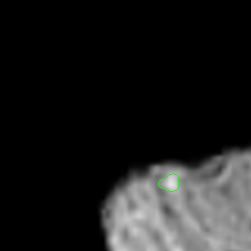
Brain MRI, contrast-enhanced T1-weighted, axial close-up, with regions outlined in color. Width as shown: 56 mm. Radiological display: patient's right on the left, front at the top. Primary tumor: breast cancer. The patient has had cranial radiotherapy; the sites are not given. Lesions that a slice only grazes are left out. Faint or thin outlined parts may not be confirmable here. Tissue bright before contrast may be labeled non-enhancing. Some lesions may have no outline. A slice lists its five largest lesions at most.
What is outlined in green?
In the right cerebellar hemisphere there is an enhancing metastasis, 5 mm.